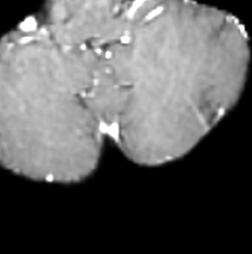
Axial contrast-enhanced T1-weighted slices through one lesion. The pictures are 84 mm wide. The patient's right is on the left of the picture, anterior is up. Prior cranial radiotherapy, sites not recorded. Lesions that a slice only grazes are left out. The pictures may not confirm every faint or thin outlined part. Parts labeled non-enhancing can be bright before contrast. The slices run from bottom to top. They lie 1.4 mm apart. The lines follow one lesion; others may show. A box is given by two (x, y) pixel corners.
Slice 1: the lesion has no outline here.
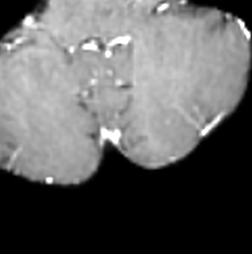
Slice 2: 8 × 6 mm, with a non-enhancing core, box (134, 129)-(151, 151).
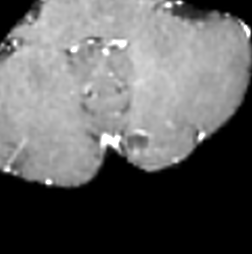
Slice 3: 10 × 9 mm, with a non-enhancing core, box (127, 127)-(155, 155).
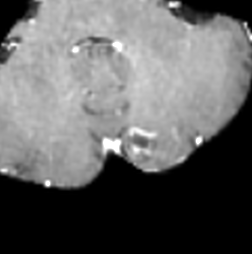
Slice 4: 12 × 11 mm, with a non-enhancing core, box (127, 127)-(156, 157).
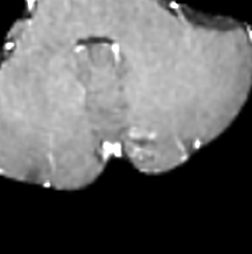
Slice 5: 12 × 10 mm, with a non-enhancing core, box (128, 127)-(157, 157).
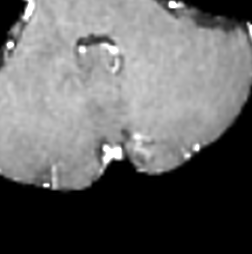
Slice 6: 10 × 9 mm, box (127, 134)-(155, 159).
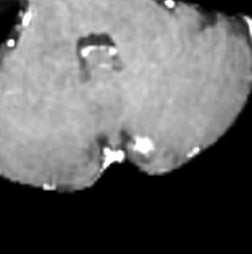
Slice 7: 9 × 7 mm, box (127, 136)-(155, 157).
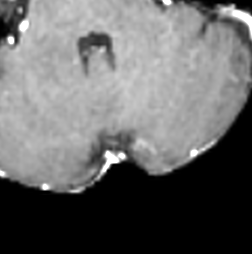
Slice 8: 6 × 5 mm, box (134, 138)-(150, 151).
Findings: There is an enhancing nodule in the left cerebellar hemisphere. Overall size: 12 × 11 mm axially, 9 mm craniocaudally; volume 0.48 mL. The non-enhancing core makes up 25% of its volume.